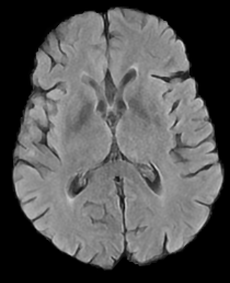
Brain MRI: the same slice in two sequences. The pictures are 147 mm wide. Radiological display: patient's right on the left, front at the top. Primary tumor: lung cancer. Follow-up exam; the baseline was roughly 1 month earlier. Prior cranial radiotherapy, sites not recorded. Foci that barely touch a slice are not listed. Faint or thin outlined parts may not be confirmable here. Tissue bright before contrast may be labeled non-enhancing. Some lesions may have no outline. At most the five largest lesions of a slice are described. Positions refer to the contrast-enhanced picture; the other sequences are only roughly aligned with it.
FLAIR image.
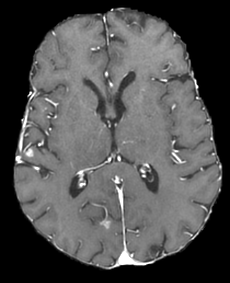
Post-contrast T1-weighted image.
Two lesions are outlined on this slice. An enhancing lesion in the right temporal lobe measures 7 × 6 mm. In the right parieto-occipital region there is a metastasis, 6 × 5 mm. There is no edema around it at this level.